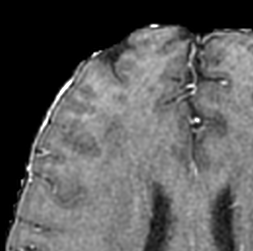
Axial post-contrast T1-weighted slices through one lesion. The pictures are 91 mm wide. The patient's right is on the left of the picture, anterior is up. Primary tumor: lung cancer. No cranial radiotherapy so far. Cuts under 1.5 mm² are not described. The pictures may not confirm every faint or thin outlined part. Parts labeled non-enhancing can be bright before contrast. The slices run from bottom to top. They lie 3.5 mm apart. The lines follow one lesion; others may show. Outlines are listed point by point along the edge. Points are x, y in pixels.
Slice 1: the lesion has no outline here.
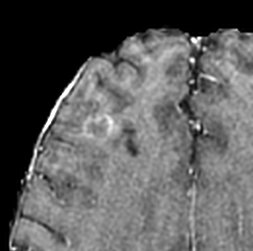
Slice 2: 15 mm long and up to 5 mm thick, outline 97,113 111,113 119,122 119,133 115,138 107,142 92,142 81,135 81,123 88,116, with a gap at outline 92,123 104,124 105,133 101,136 92,134 90,130.
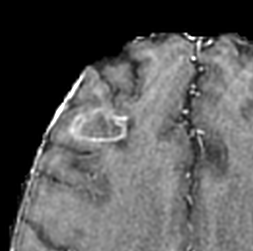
Slice 3: 22 mm long and up to 5 mm thick, outline 94,107 105,107 128,117 125,137 119,142 103,144 80,142 74,138 70,134 74,117, with a gap at outline 101,116 107,121 114,121 119,127 118,134 108,136 84,134 84,125.
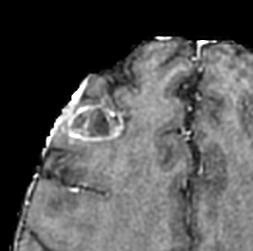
Slice 4: 22 mm long and up to 6 mm thick, outline 88,100 125,113 119,139 78,143 65,134 65,115, with a gap at outline 99,109 105,114 111,126 108,135 90,136 86,125 83,127 83,130 74,128 74,121 78,115 86,115 90,111.
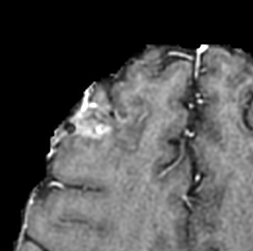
Slice 5: 17 mm long and up to 5 mm thick, outline 88,101 95,101 103,107 111,106 111,119 115,128 109,136 105,138 74,136 74,123 79,121 81,124 103,124 105,122 103,118 97,116 95,110 86,107.
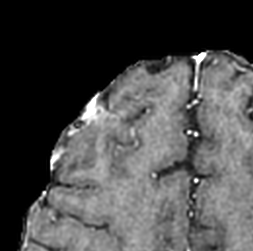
Slice 6: 9 × 5 mm, outline 94,107 104,107 105,116 98,122 89,123 83,119 83,115.
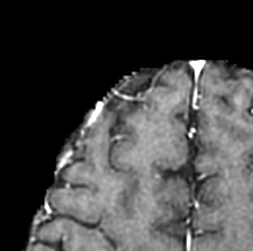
Slice 7: the lesion has no outline here.
{"lesion": "enhancement along the surgical cavity in the right frontal lobe", "size": "22 mm in the axial plane and 18 mm in height, 1.9 mL"}